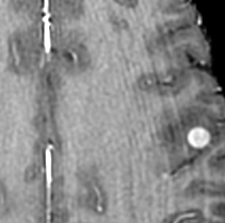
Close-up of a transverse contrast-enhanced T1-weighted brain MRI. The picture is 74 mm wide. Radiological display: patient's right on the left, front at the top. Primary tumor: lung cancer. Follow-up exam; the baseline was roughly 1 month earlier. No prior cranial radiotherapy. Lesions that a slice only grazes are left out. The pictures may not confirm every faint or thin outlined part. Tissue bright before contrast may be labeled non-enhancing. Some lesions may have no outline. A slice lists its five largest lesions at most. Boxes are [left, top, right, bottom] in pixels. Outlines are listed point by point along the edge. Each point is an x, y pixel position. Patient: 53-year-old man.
Findings: A faint lesion, 3 mm, lies in the left frontoparietal region. Position: box [162, 172, 168, 181]. There is an enhancing metastasis in the left frontoparietal region, measuring 8 × 8 mm. In the picture: outline 195,125 207,128 211,133 211,142 204,149 194,149 187,141 189,129.
Impression: Multiple brain metastases.